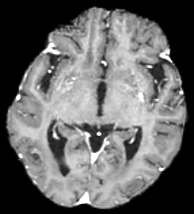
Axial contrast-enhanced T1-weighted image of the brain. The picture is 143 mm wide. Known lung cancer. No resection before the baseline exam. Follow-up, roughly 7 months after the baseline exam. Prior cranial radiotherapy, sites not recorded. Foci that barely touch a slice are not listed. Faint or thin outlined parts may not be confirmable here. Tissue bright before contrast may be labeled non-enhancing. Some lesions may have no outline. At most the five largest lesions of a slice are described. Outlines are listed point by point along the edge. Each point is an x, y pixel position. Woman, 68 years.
{"lesion 1": "poorly enhancing lesion in the right temporo-occipital region, 10 × 7 mm; outline (34, 147) (38, 147) (39, 151) (42, 152) (42, 158) (37, 153) (31, 153)"}